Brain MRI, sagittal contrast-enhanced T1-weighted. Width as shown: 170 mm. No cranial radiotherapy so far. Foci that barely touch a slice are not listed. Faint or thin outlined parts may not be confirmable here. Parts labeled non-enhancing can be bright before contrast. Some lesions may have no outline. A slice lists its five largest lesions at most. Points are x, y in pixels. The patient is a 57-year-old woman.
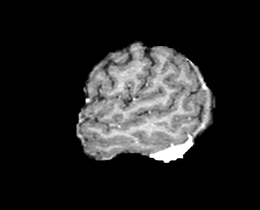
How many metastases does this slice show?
One: 48 mm from end to end in two parts over the left cerebral hemisphere.
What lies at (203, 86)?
Over the left cerebral hemisphere there is a sheet-like enhancing lesion, 48 mm from end to end in two parts.